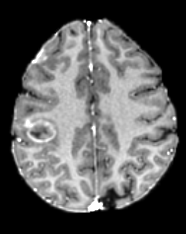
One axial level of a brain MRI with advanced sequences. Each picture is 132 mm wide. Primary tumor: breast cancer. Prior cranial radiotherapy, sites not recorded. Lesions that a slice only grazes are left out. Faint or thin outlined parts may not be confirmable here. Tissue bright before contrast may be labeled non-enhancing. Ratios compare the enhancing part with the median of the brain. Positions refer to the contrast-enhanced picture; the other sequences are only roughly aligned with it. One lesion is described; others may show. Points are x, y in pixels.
Post-contrast T1-weighted image.
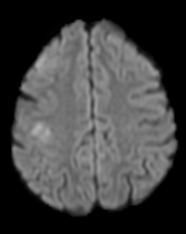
Diffusion-weighted image.
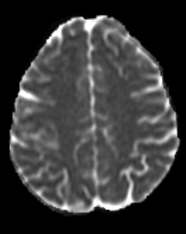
ADC map.
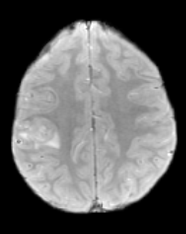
Susceptibility-weighted image.
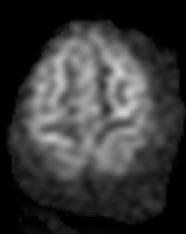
Arterial spin labeling perfusion image.
An enhancing metastasis, 24 × 18 mm, lies in the right frontoparietal region. It enhances as a rim around a non-enhancing center. Position: (40, 131). The ADC of the enhancing part is about 1.1 times that of brain. There is no marked susceptibility signal loss in it. The ASL signal of the enhancing part is about 1.1 times that of brain.